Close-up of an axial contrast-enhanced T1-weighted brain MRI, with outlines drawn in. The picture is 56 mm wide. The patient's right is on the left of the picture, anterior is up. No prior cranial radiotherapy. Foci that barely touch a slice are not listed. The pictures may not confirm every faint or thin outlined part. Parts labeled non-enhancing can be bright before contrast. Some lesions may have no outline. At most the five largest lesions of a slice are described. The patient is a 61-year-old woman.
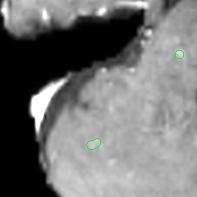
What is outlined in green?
In the right cerebellar hemisphere there is a poorly enhancing lesion, 4 mm. An enhancing lesion in the right posterior fossa measures 2 mm.